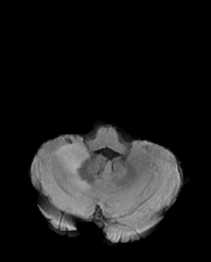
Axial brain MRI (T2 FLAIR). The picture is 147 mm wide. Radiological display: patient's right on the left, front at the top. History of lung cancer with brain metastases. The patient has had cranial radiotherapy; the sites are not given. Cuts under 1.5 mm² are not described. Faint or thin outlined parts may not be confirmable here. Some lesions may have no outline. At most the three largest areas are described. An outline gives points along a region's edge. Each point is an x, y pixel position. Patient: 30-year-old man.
Findings: Bright signal of 21 × 19 mm, edema or treatment change, lies around a 6 × 5 mm lesion in the right cerebellar hemisphere. Extent of the bright signal: outline 65,146 73,146 75,150 81,150 87,155 76,174 64,166 57,155 58,149 63,153 66,153 67,149. A lesion of 8 × 5 mm in the right cerebellar hemisphere has surrounding bright signal, in keeping with edema, over 12 × 6 mm. Extent of the bright signal: outline 76,177 82,180 85,180 90,188 87,190 83,190 79,186 74,184 74,179.
Impression: Perilesional edema.